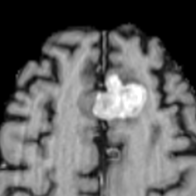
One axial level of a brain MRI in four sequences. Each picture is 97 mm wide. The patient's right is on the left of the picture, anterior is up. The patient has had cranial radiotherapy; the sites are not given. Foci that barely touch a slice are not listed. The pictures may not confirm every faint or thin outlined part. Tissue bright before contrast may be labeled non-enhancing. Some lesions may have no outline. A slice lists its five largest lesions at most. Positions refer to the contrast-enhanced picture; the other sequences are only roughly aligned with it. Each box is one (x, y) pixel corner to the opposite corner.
Post-contrast T1-weighted image.
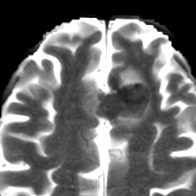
T2-weighted image.
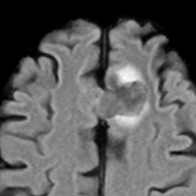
T2 FLAIR image.
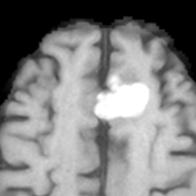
Pre-contrast T1-weighted image.
{"lesion 1": "lesion in the left frontal lobe, 31 × 24 mm, with a part labeled non-enhancing, edema 18 × 11 mm beside it; box (90, 74) to (149, 120)"}